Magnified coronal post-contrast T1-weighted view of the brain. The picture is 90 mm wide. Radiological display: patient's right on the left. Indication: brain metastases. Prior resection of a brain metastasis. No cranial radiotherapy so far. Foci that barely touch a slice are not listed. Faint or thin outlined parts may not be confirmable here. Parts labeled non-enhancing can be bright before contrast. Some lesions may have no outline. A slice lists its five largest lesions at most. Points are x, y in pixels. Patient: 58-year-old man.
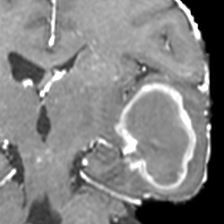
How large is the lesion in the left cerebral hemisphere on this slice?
About 45 × 32 mm.
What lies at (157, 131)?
Outlined tumor tissue touching the cavity, 45 × 32 mm, lies in the left cerebral hemisphere. It has a part labeled non-enhancing.